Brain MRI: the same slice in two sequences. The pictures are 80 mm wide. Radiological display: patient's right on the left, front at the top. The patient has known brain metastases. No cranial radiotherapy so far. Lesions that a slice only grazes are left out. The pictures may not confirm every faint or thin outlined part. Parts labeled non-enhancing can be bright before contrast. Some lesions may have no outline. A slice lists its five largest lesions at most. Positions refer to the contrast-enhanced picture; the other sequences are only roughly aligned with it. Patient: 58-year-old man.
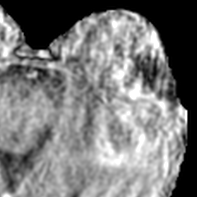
Contrast-enhanced T1-weighted image.
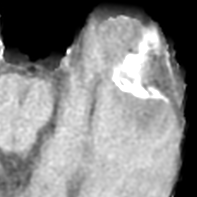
Unenhanced T1-weighted image.
There is a surgical cavity in the left temporal lobe, 39 × 22 mm on this slice. Enhancement along the surgical cavity in the left cerebral hemisphere measures 37 × 27 mm in two parts. It is partly non-enhancing.